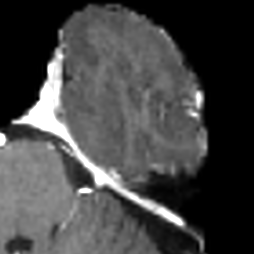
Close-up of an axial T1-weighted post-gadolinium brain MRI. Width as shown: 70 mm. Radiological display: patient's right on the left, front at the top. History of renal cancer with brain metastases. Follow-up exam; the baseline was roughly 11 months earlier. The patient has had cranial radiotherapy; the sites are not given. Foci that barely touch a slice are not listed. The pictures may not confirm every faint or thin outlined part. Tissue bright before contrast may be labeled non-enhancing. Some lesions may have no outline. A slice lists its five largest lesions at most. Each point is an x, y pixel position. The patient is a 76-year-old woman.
- A plaque-like enhancing deposit over the left temporal region measures 10 × 7 mm. Position: (196, 99).